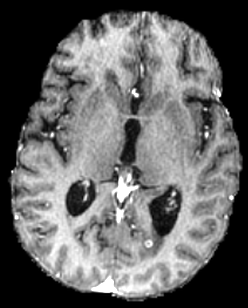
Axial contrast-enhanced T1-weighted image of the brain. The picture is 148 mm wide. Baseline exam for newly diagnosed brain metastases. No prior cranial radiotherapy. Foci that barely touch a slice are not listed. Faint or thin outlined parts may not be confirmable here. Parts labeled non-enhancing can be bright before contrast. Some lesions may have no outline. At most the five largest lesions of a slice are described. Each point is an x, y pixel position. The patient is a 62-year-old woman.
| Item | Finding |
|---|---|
| Lesion 1 | enhancing metastasis in the left occipital lobe, 6 × 6 mm; (149, 242) |